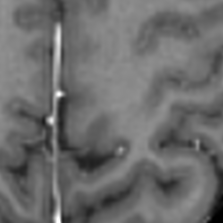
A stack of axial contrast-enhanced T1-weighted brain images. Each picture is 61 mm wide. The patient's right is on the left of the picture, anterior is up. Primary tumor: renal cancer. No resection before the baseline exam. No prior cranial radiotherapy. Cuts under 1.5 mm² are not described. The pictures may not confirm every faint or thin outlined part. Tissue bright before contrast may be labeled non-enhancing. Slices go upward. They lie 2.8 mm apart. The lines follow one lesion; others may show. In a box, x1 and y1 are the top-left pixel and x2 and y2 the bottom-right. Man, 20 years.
Slice 1: the lesion has no outline here.
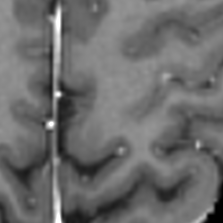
Slice 2: 2 mm, faint, box x1=163 y1=73 x2=171 y2=79.
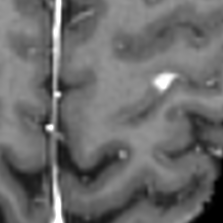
Slice 3: 8 × 5 mm, box x1=153 y1=71 x2=178 y2=92.
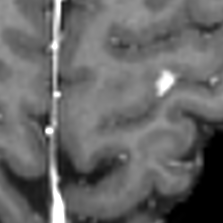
Slice 4: 8 × 6 mm, box x1=155 y1=71 x2=179 y2=97.
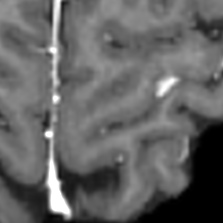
Slice 5: 8 × 5 mm, box x1=155 y1=73 x2=180 y2=99.
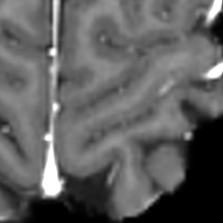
Slice 6: 3 mm, faint, box x1=160 y1=84 x2=171 y2=91.
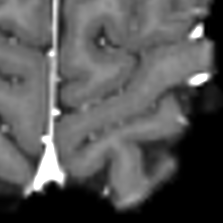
Slice 7: the lesion has no outline here.
The images show an enhancing metastasis in the left frontoparietal region. It measures 8 × 6 mm in the axial plane and 13 mm in total height, with a volume of 0.27 mL.